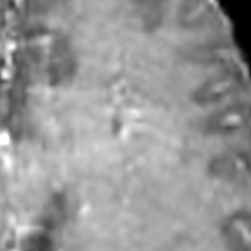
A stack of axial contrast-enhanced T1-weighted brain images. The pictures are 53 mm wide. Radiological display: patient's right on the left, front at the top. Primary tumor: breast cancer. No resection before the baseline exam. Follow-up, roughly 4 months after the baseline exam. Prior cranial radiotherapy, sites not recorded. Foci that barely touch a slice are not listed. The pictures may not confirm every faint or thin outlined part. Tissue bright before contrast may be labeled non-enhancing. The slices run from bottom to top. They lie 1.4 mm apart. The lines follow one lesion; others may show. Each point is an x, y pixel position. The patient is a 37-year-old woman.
Slice 1: the lesion has no outline here.
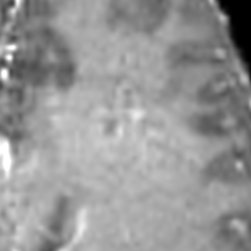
Slice 2: 2 mm, faint, (151, 134).
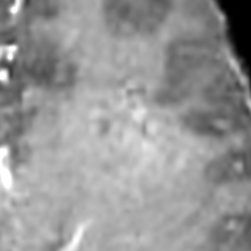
Slice 3: 7 × 5 mm in two parts, faint, parts at (144, 144) and (152, 126).
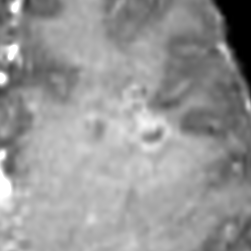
Slice 4: 9 × 9 mm, with a non-enhancing core, (153, 133).
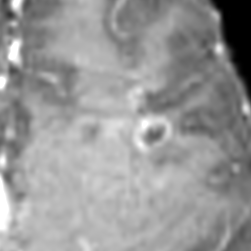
Slice 5: 10 × 8 mm, with a non-enhancing core, (151, 133).
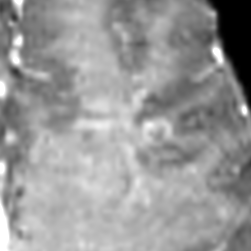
Slice 6: 9 × 7 mm, (153, 133).
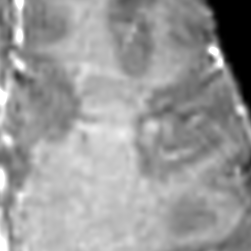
Slice 7: 7 × 5 mm, faint, (150, 129).
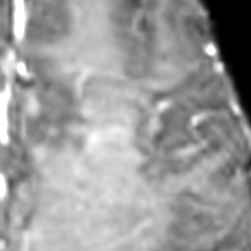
Slice 8: the lesion has no outline here.
Findings: There is an enhancing nodule in the left frontal lobe. It measures 10 × 8 mm in the axial plane and 9 mm in total height, with a volume of 0.27 mL. The non-enhancing core makes up 10% of its volume.